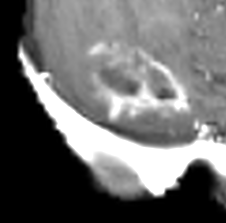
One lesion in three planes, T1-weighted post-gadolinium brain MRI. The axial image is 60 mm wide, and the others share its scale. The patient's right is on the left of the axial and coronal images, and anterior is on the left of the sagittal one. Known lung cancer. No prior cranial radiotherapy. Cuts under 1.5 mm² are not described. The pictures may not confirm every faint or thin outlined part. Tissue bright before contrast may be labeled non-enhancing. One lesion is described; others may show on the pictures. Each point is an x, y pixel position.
Axial: 32 × 22 mm, (133, 60).
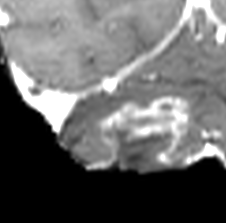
Coronal: 26 × 22 mm, (173, 113).
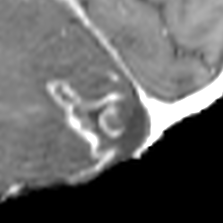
Sagittal: 28 mm long and up to 7 mm thick, (61, 90).
There is enhancing tissue at the cavity margin in the right cerebellar hemisphere. It extends over 32 mm in the axial plane and 27 mm in height; volume 3.7 mL.